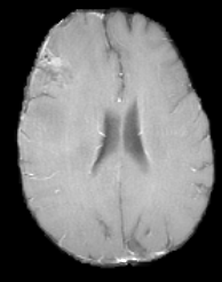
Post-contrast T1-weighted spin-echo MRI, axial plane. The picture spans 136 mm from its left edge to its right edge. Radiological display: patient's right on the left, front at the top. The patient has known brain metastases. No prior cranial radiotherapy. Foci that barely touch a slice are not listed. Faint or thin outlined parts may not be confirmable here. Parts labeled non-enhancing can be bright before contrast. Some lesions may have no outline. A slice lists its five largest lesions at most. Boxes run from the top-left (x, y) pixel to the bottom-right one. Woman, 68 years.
{"cavity": "in the right frontal lobe, 18 × 11 mm; box (36, 53) to (65, 73)", "lesion 1": "enhancing tissue at the cavity margin in the right frontal lobe, 7 × 4 mm, faint; box (44, 49) to (53, 57)"}